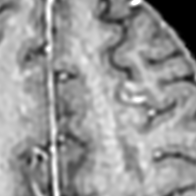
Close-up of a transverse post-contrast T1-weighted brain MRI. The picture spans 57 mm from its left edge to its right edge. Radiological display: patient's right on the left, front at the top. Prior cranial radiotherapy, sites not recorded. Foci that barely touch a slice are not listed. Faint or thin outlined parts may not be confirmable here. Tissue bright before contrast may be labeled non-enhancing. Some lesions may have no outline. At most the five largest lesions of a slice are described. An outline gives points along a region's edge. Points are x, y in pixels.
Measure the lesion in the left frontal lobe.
About 8 × 6 mm.
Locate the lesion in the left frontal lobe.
Outline (130, 81) (135, 85) (136, 93) (140, 96) (146, 96) (146, 101) (135, 103) (122, 99) (123, 94) (130, 97) (134, 94) (125, 88) (125, 84).
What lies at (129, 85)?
In the left frontal lobe there is an enhancing metastasis, 8 × 6 mm.